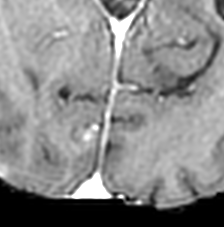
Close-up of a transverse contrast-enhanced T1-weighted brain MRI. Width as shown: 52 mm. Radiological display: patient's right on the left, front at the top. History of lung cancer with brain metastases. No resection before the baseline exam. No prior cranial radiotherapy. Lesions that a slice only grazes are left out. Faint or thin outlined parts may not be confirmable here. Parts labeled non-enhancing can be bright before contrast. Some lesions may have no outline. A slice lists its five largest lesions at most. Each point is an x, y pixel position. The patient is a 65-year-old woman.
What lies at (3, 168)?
An enhancing lesion in the right occipital lobe measures 2 mm in the part shown.